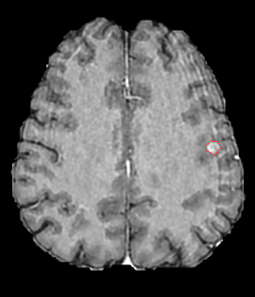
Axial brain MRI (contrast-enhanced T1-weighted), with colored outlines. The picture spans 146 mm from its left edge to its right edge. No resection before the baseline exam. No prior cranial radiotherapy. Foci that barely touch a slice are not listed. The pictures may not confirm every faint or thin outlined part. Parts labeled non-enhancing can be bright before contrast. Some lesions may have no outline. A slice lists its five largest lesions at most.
Red: tumor.
Findings: There is an enhancing nodule in the left frontoparietal region, measuring 9 × 8 mm.